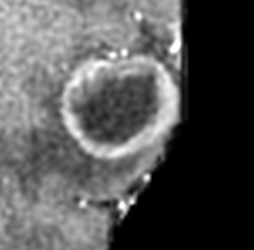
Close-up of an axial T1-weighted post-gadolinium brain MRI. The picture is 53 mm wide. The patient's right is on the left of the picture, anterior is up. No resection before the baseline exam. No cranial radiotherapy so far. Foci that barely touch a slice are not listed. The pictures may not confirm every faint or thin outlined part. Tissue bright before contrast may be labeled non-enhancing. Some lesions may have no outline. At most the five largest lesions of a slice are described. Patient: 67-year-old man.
{"lesion 1": "ring-enhancing metastasis in the left frontoparietal region, 25 × 23 mm, rim-enhancing"}